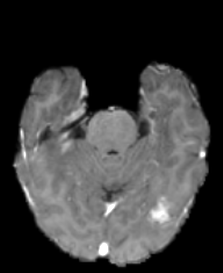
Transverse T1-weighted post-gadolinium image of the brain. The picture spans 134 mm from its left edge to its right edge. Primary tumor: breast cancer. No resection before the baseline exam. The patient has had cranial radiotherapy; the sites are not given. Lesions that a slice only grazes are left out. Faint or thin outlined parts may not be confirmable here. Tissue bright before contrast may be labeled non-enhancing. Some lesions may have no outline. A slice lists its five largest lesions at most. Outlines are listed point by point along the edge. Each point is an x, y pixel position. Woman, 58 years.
An enhancing mass, 19 × 15 mm, lies near the tentorium on the left. It has a part labeled non-enhancing. Position: outline (161, 197) (166, 198) (168, 202) (172, 202) (173, 205) (169, 212) (172, 220) (160, 224) (158, 222) (147, 222) (148, 213) (154, 206) (161, 203).